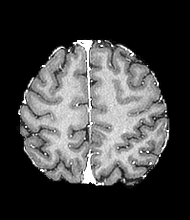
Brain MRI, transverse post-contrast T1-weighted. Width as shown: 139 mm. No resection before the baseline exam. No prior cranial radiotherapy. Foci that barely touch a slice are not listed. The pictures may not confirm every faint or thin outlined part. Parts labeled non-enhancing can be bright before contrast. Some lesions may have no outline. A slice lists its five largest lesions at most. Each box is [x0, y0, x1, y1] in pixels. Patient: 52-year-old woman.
There is an enhancing nodule in the left frontoparietal region, measuring 2 mm. Position: box [123, 131, 125, 133].